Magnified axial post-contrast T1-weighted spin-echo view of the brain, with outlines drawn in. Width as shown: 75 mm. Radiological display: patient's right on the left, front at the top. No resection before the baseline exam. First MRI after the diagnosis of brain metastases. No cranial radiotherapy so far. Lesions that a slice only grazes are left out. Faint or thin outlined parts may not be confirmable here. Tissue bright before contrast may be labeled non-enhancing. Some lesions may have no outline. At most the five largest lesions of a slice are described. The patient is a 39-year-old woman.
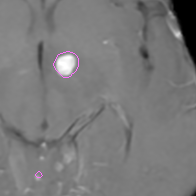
Magenta: tumor.
A faint lesion, 2 mm, lies in the cerebellum near the midline. An enhancing nodule, 10 × 9 mm, lies in the left cerebral hemisphere.